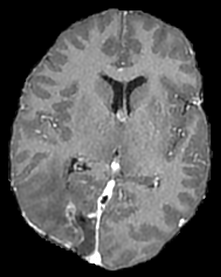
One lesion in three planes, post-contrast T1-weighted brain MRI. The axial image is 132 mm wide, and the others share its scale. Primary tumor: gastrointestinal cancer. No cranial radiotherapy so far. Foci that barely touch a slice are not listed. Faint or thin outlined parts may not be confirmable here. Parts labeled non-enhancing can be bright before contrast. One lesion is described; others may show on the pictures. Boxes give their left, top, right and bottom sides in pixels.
Axial: 6 × 4 mm, box left=88, top=212, right=97, bottom=218.
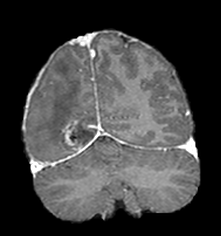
Coronal: 6 × 4 mm, box left=88, top=124, right=97, bottom=129.
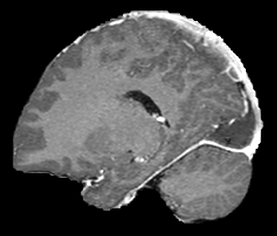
Sagittal: 4 mm, box left=211, top=124, right=218, bottom=128.
There is enhancement along the surgical cavity in the right parieto-occipital region. It extends over 6 mm in the axial plane and 3 mm in height; volume 0.03 mL.